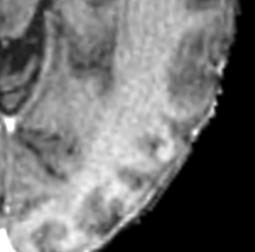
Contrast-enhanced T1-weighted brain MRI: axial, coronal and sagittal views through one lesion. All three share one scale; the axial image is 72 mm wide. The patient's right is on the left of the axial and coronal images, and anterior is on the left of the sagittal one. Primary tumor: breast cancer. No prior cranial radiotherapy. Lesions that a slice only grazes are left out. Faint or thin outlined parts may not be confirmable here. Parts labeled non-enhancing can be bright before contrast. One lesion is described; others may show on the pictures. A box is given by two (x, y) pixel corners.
Axial: 6 × 5 mm, box (155, 145)-(172, 162).
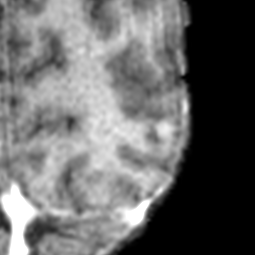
Coronal: 6 × 6 mm, box (155, 118)-(172, 138).
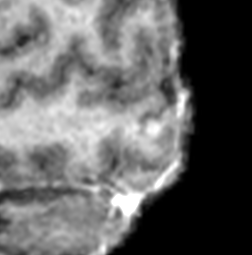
Sagittal: 7 × 6 mm, box (146, 118)-(162, 138).
- The images show an enhancing metastasis in the left occipital lobe.
- Overall size: 6 × 5 mm axially, 6 mm craniocaudally; volume 0.08 mL.